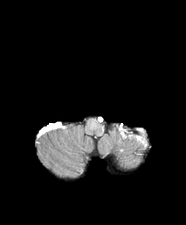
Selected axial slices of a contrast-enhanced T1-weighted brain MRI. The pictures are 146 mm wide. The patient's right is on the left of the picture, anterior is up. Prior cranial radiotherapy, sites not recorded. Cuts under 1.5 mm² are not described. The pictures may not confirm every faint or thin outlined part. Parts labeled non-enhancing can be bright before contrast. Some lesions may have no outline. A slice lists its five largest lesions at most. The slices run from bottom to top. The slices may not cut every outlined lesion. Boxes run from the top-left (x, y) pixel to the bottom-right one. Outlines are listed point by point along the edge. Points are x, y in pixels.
Slice 1: Metastasis in the left cerebellar hemisphere, 4 mm, (121, 150).
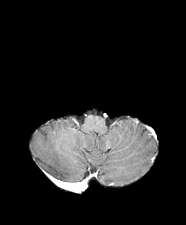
Slice 2: Faint lesion in the cerebellum near the midline, 3 mm, (89, 159).
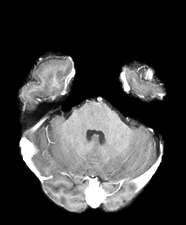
Slice 3: No metastasis is outlined at this level.
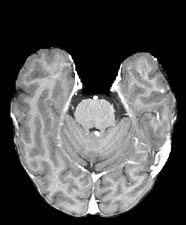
Slice 4: Enhancing lesion near the midline, 6 × 4 mm, (96, 132); enhancing metastasis in the left temporal lobe, 4 mm, (162, 90).
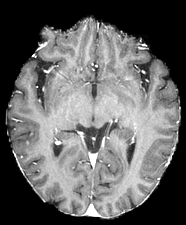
Slice 5: No metastasis recorded here.
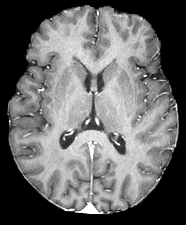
Slice 6: Enhancing metastasis in the left frontal lobe, 7 × 3 mm in two parts, parts at (114, 13) and (120, 15).
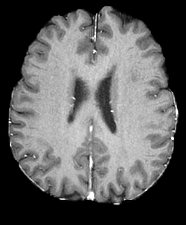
Slice 7: No metastasis recorded here.
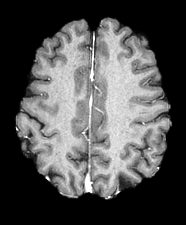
Slice 8: No lesion marked on this slice.
- Number of metastases: five; total tumor volume 0.16 mL.
- The largest by volume, 6 × 4 mm, is near the midline.